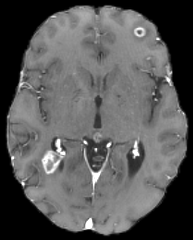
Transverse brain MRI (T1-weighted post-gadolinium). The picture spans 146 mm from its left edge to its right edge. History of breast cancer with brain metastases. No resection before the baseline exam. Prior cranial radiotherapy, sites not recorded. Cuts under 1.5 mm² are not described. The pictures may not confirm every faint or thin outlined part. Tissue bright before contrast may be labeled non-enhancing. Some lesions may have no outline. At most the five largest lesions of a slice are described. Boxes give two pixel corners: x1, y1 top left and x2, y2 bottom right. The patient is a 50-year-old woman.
This slice shows three metastases. An enhancing lesion in the right temporo-occipital region measures 19 × 16 mm. It is partly non-enhancing. Position: box x1=42 y1=150 x2=63 y2=175. There is a metastasis in the left frontal lobe, measuring 9 × 8 mm. A small part of it does not enhance. Location in the picture: box x1=134 y1=27 x2=146 y2=37. In the left frontotemporal region there is a faint lesion, 3 mm. Position: box x1=161 y1=90 x2=162 y2=94.